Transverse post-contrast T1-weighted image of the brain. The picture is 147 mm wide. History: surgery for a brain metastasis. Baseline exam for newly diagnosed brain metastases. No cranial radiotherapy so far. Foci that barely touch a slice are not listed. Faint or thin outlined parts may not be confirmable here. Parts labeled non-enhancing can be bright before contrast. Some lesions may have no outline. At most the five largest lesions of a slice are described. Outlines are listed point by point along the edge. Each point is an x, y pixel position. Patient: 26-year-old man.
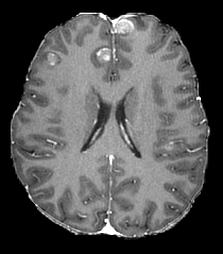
- Four lesions are outlined on this slice.
- A lesion, 9 × 6 mm, lies in the right frontal lobe. It is faint on this slice. Position: outline (50, 53) (53, 53) (56, 58) (54, 66) (51, 66) (48, 61) (48, 55).
- In the right frontal lobe there is an enhancing metastasis, 12 × 10 mm. Location in the picture: outline (102, 48) (110, 48) (112, 50) (111, 57) (107, 63) (102, 63) (98, 61) (97, 52).
- In the left frontal lobe there is a metastasis, 12 × 12 mm. Position: outline (122, 17) (133, 21) (135, 31) (119, 35) (116, 23).
- In the left frontoparietal region there is a metastasis, 6 × 5 mm. In the picture: outline (170, 141) (173, 142) (173, 148) (168, 150) (166, 149) (166, 145).